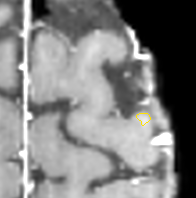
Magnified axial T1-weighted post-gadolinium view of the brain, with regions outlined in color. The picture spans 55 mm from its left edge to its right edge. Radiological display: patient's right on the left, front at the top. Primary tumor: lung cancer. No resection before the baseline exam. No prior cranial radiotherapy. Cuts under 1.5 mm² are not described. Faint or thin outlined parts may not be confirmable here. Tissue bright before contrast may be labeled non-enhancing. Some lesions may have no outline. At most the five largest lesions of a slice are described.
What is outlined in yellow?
An enhancing metastasis in the left frontal lobe measures 4 mm.